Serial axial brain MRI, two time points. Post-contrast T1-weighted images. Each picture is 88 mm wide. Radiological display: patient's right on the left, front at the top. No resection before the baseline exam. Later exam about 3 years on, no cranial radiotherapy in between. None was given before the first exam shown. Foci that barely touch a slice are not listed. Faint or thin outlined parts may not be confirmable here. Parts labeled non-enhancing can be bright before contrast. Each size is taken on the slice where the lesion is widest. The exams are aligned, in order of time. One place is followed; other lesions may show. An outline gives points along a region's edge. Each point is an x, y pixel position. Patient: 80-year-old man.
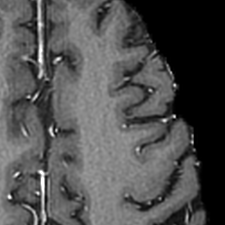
First exam: no lesion outlined at this place.
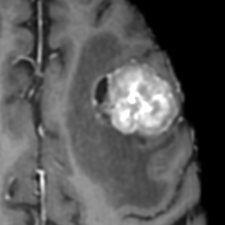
Second exam: 52 × 22 mm, 18 mL, parts at outline 127,61 152,65 175,92 177,116 152,139 124,136 92,116 92,81 and outline 167,61 170,61 170,67 176,79 179,82 179,86 183,94 182,98 179,96 179,94 177,92 174,86 174,83 170,76 170,73 167,68.
The images follow a metastasis in the left frontal lobe. On the second exam, it was not there before and measures 52 mm.